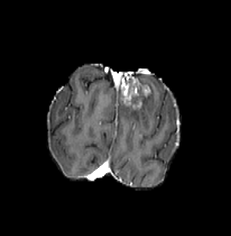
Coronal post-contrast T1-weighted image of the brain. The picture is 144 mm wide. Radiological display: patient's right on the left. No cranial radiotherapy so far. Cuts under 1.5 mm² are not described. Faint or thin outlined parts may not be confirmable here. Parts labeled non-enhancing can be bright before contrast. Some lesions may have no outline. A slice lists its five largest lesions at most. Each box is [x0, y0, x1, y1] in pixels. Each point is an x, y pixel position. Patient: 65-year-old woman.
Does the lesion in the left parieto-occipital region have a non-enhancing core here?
No non-enhancing core is outlined in it.
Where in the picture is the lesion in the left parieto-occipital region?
Box [120, 76, 151, 110].
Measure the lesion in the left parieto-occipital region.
About 22 × 21 mm.